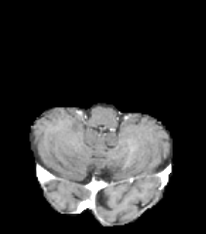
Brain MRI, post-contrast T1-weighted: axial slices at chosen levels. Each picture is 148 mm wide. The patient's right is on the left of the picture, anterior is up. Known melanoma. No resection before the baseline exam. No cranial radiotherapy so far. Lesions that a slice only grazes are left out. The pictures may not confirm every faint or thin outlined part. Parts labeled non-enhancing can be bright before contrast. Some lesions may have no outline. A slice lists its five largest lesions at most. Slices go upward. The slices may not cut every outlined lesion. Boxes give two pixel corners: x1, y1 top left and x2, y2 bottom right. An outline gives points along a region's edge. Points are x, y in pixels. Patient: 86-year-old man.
Slice 1: No lesion marked on this slice.
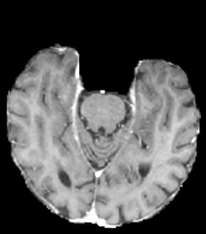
Slice 2: No lesion marked on this slice.
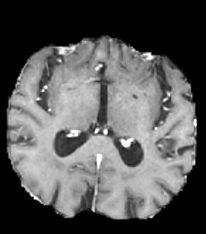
Slice 3: No metastasis recorded here.
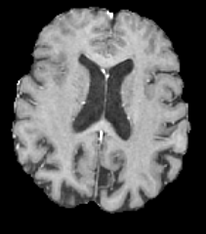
Slice 4: No metastasis recorded here.
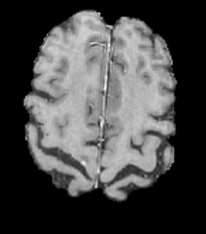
Slice 5: Enhancing lesion in the right frontoparietal region, 5 × 4 mm.
A single metastasis is outlined in the right frontoparietal region: 5 × 4 mm, 0.04 mL.